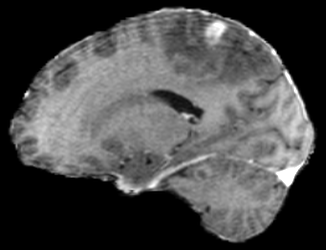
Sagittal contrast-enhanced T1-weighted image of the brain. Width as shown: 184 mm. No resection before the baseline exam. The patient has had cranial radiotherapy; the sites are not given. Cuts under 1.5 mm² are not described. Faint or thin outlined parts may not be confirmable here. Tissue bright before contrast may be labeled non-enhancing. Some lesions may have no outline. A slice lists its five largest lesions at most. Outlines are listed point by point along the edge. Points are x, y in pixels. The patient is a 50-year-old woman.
A poorly enhancing lesion, 12 × 10 mm, lies in the right posterior fossa. In the picture: outline (200, 164) (211, 165) (212, 176) (207, 180) (195, 179) (192, 173). There is an enhancing lesion in the right frontoparietal region, measuring 16 × 12 mm. In the picture: outline (215, 21) (224, 22) (227, 25) (227, 30) (221, 37) (221, 42) (218, 45) (209, 46) (206, 42) (204, 31) (209, 22). An enhancing metastasis in the right parieto-occipital region measures 5 × 5 mm. Location in the picture: outline (262, 45) (266, 45) (270, 51) (261, 52).